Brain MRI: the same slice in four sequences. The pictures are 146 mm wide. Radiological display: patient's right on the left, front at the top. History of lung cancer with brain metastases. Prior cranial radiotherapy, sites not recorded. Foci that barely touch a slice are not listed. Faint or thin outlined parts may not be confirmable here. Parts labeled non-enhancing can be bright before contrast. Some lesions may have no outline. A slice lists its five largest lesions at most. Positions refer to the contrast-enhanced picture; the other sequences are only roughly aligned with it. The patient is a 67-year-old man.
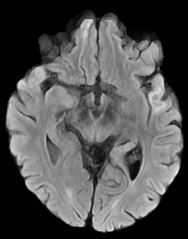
FLAIR image.
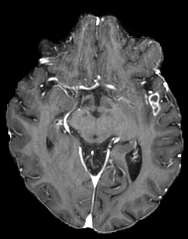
Contrast-enhanced T1-weighted image.
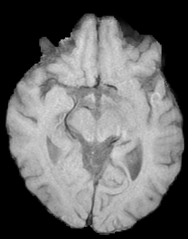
Pre-contrast T1-weighted image.
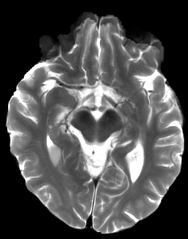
T2-weighted image.
Enhancing tissue at the cavity margin in the left temporo-insular region measures 20 × 11 mm. It is partly non-enhancing. T2/FLAIR-bright signal of 20 × 12 mm, in keeping with edema, is outlined beside it.